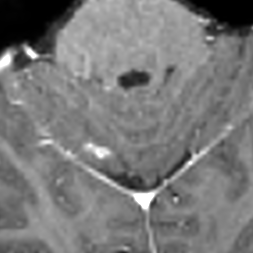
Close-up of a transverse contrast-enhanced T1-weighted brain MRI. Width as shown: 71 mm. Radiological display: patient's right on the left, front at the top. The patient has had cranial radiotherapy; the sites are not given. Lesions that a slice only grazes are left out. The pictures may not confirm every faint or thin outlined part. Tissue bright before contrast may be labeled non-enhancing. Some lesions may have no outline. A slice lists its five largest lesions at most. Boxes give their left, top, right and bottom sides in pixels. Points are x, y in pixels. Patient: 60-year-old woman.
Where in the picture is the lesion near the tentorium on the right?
Box left=82, top=144, right=114, bottom=162.
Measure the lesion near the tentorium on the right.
About 9 × 5 mm.
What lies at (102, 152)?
Near the tentorium on the right there is an enhancing lesion, 9 × 5 mm.